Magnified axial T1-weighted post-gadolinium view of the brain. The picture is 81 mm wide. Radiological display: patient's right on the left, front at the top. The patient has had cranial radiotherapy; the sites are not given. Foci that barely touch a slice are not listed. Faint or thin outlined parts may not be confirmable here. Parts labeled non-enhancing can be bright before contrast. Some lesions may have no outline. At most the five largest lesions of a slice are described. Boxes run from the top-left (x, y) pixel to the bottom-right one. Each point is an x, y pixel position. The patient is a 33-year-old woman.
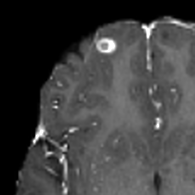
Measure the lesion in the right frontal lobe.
About 10 × 8 mm.
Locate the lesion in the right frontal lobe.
Box (96, 38) to (118, 56).